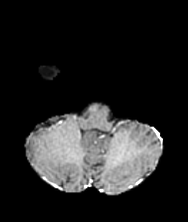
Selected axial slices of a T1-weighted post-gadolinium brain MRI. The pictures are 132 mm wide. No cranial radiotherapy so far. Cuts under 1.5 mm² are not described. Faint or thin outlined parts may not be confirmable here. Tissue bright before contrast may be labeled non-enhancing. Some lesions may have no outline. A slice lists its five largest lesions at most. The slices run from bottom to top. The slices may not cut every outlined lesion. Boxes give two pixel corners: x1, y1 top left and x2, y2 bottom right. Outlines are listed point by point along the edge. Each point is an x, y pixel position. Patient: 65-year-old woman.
Slice 1: No metastasis recorded here.
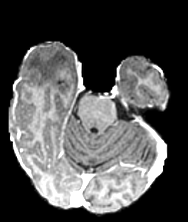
Slice 2: No lesion marked on this slice.
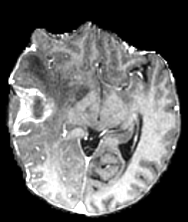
Slice 3: Enhancing lesion on the right, 8 × 6 mm; surgical cavity in the right cerebral hemisphere, 38 × 32 mm.
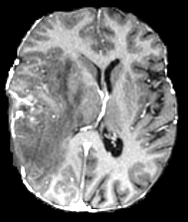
Slice 4: Surgical cavity in the right cerebral hemisphere, 15 × 9 mm.
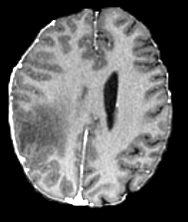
Slice 5: No metastasis recorded here.
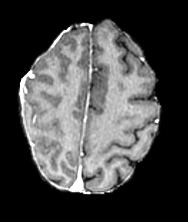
Slice 6: Lesion in the left frontal lobe, 2 mm, box x1=125 y1=107 x2=127 y2=109.
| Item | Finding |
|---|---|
| Metastases on these slices | 2 |
| Largest by volume | 12 × 7 mm on the right |
| Cavity | in the right cerebral hemisphere, 38 × 33 mm, with no outlined tumor touching it |